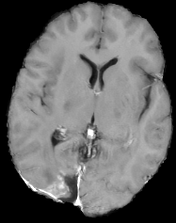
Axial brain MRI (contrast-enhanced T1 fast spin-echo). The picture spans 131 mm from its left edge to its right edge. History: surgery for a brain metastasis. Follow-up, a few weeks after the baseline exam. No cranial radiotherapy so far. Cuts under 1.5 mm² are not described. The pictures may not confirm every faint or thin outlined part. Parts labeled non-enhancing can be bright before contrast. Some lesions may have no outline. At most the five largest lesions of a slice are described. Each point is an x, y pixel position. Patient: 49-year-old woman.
- Postoperative cavity near the tentorium on the right, 25 × 19 mm. Position: parts at (48, 193) and (59, 186) and (70, 181).
- Enhancement along the surgical cavity, 20 × 13 mm, lies in the right cerebral hemisphere. It barely stands out from the surrounding brain here. In the picture: (62, 192).